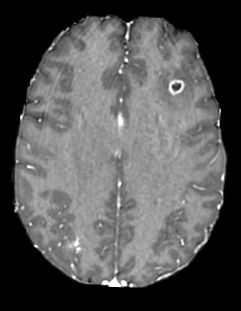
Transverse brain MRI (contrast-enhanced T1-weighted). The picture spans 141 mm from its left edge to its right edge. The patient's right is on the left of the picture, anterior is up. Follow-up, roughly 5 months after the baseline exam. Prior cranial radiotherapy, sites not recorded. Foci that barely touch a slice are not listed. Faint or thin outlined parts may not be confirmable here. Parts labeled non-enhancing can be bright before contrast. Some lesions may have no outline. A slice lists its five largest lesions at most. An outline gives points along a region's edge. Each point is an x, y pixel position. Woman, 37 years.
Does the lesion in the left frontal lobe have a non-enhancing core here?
Yes, a non-enhancing core is outlined in it.
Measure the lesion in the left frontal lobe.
About 12 × 10 mm.